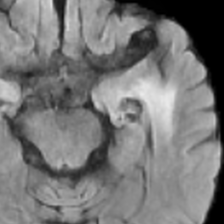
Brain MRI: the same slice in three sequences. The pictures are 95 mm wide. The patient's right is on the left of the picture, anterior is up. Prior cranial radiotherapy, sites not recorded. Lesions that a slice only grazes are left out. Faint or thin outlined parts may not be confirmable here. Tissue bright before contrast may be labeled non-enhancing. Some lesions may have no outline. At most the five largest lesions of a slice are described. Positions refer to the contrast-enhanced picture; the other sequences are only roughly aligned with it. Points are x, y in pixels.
T2 FLAIR image.
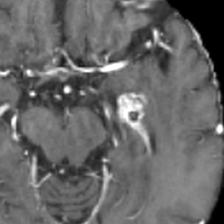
T1-weighted post-gadolinium image.
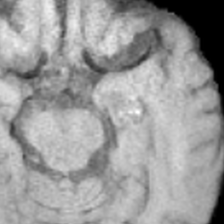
Unenhanced T1-weighted image.
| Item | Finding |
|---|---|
| Lesion 1 | metastatic lesion in the left cerebral hemisphere, 17 × 14 mm, small non-enhancing parts, edema 33 × 27 mm; (130, 107) |